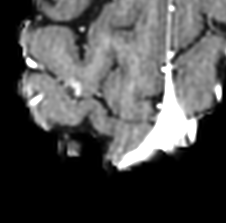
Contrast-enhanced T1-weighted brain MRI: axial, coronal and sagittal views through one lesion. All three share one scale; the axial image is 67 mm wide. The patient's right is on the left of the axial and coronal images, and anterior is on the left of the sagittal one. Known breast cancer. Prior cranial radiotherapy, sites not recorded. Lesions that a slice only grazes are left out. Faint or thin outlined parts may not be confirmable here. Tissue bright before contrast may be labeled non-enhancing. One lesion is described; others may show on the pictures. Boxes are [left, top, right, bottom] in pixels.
Axial: 6 × 4 mm, box [70, 79, 82, 96].
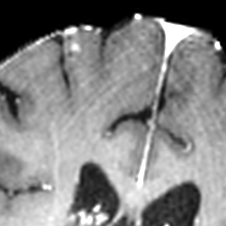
Coronal: 5 × 4 mm, box [69, 39, 82, 57].
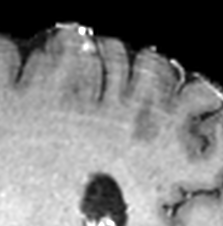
Sagittal: 6 × 5 mm, box [81, 39, 96, 57].
- The images show an enhancing lesion in the right frontoparietal region.
- It measures 6 × 4 mm in the axial plane and 6 mm in total height, with a volume of 0.05 mL.